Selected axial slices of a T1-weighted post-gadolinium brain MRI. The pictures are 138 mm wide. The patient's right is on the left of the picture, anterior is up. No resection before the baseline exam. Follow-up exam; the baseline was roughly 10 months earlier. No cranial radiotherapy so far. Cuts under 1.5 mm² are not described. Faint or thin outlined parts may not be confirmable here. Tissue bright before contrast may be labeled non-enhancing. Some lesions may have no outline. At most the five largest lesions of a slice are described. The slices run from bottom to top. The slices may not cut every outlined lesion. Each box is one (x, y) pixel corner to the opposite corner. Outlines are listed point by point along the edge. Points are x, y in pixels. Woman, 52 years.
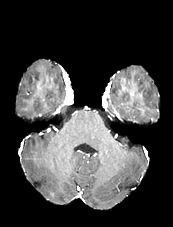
Slice 1: Enhancing lesion in the right cerebellar hemisphere, 3 mm, box (51, 193) to (54, 196).
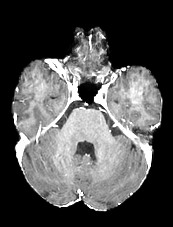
Slice 2: Faint lesion in the right cerebellar hemisphere, 2 mm, box (53, 192) to (55, 194); metastasis in the left frontal lobe, 2 mm, box (100, 52) to (102, 54).
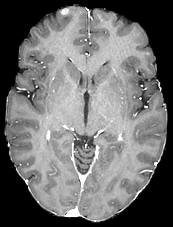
Slice 3: Enhancing nodule in the right frontal lobe, 8 × 6 mm, box (61, 8) to (69, 15); metastasis in the left frontal lobe, 2 mm, box (147, 53) to (149, 55).
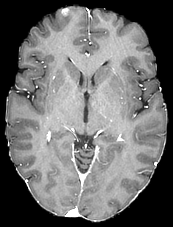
Slice 4: Enhancing nodule in the right frontal lobe, 8 × 7 mm, box (61, 8) to (69, 16); metastatic lesion in the left frontal lobe, 2 mm, box (148, 53) to (150, 55).
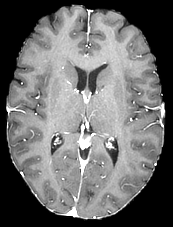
Slice 5: Lesion in the right temporal lobe, 4 mm, box (15, 130) to (19, 134).
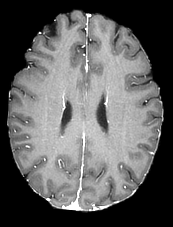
Slice 6: Poorly enhancing lesion in the left parieto-occipital region, 3 mm, box (106, 182) to (110, 185).
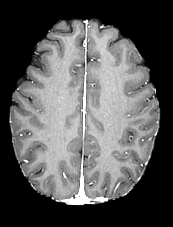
Slice 7: No lesion marked on this slice.
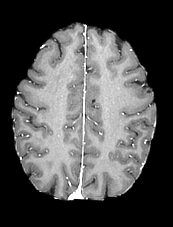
Slice 8: Surgical cavity in the left cerebral hemisphere, 4 mm; box (91, 99) to (96, 103).
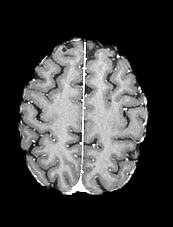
Slice 9: Metastatic lesion in the right frontal lobe, 2 mm, box (61, 51) to (63, 53).
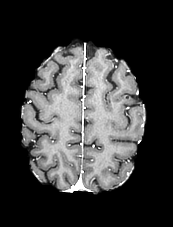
Slice 10: Enhancing lesion in the paramedian frontoparietal region, 2 mm, box (86, 117) to (88, 119).
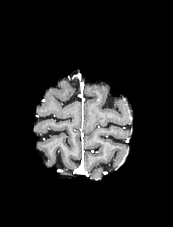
Slice 11: No metastasis is outlined at this level.
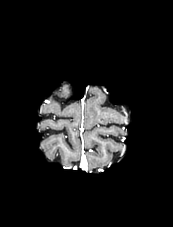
Slice 12: No metastasis recorded here.
Outlined metastases on these slices: nine. The largest by volume, 8 × 6 mm, is in the right frontal lobe. Surgical cavity in the left cerebral hemisphere, 4 mm, with no outlined tumor touching it.